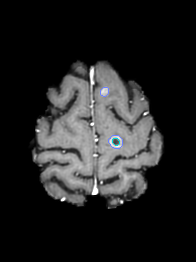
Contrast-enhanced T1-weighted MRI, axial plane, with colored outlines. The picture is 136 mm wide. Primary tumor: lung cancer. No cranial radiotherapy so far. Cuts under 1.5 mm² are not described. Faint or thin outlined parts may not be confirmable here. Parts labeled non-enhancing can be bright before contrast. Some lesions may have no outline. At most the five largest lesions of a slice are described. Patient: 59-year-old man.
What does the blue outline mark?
A metastasis in the left frontal lobe measures 7 × 5 mm. A metastasis in the left frontoparietal region measures 10 × 9 mm. It has a non-enhancing center.
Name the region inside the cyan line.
The non-enhancing core, 5 × 4 mm.